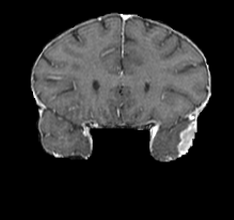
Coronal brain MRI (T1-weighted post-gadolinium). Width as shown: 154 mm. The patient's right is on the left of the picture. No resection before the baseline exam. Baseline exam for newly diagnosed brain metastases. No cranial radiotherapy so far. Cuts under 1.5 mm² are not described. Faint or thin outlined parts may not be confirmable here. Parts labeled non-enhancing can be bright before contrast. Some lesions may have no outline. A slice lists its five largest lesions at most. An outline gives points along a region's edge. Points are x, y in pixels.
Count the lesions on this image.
One: 26 × 11 mm over the left temporal region.
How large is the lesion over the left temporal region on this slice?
About 26 × 11 mm.